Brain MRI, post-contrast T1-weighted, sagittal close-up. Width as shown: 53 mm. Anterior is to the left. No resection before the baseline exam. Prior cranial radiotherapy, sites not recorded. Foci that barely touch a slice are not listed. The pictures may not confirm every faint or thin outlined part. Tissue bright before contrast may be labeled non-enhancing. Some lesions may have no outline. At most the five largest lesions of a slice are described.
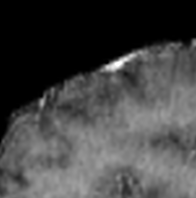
There is a plaque-like enhancing deposit over the right frontal region, measuring 11 mm long and up to 3 mm thick.